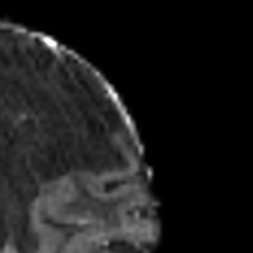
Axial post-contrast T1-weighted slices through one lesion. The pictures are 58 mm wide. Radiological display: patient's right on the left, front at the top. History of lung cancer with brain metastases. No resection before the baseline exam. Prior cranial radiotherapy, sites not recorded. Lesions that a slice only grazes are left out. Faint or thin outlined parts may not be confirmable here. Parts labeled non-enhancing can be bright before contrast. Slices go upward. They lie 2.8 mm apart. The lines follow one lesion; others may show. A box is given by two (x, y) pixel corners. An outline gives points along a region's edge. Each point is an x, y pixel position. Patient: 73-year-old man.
Slice 1: the lesion has no outline here.
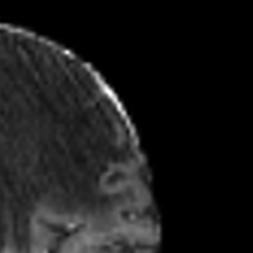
Slice 2: 10 × 2 mm, outline (106, 86) (116, 92) (118, 100) (126, 106) (127, 112) (130, 116) (129, 122) (121, 120) (114, 99) (105, 91).
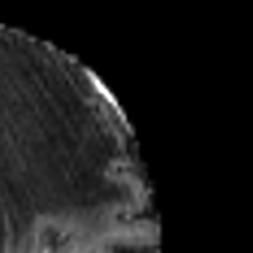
Slice 3: 15 mm from end to end in two parts, parts at outline (87, 68) (97, 73) (100, 82) (104, 84) (111, 93) (114, 94) (114, 103) (109, 102) (104, 94) (97, 93) (96, 87) (87, 80) (85, 75) and box (118, 106)-(127, 123).
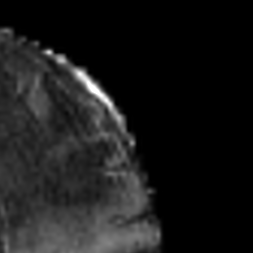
Slice 4: 16 mm long and up to 3 mm thick, outline (79, 66) (83, 66) (91, 79) (96, 82) (98, 90) (104, 93) (117, 106) (121, 117) (120, 122) (105, 110) (105, 105) (99, 101) (98, 97) (91, 93) (84, 83) (78, 80) (76, 72).
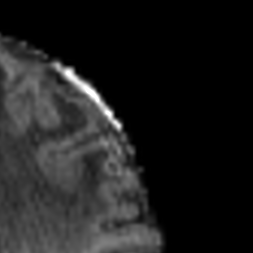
Slice 5: 17 mm long and up to 3 mm thick, outline (67, 66) (74, 66) (76, 73) (83, 75) (91, 88) (105, 97) (109, 109) (115, 114) (114, 121) (106, 120) (96, 110) (96, 105) (90, 101) (88, 94) (66, 80).
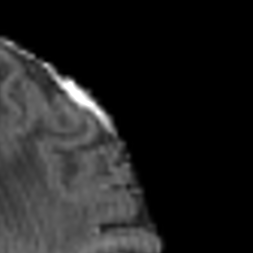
Slice 6: 19 mm long and up to 3 mm thick, outline (52, 75) (58, 75) (63, 81) (74, 81) (75, 87) (78, 90) (83, 90) (99, 106) (100, 112) (105, 115) (109, 127) (113, 132) (108, 133) (101, 130) (95, 116) (85, 111) (82, 106) (76, 103) (73, 97) (61, 90) (51, 80).
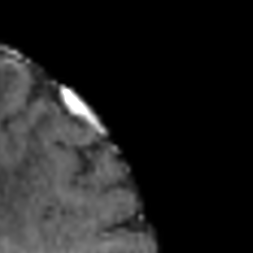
Slice 7: 15 mm long and up to 4 mm thick, outline (61, 84) (87, 106) (99, 121) (100, 129) (106, 132) (92, 130) (85, 121) (66, 111) (65, 98) (60, 95).
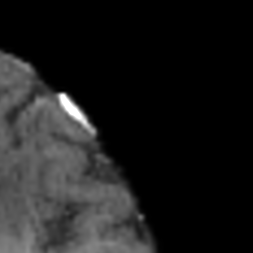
Slice 8: 12 mm from end to end in two parts, parts at outline (63, 93) (87, 115) (87, 123) (77, 121) (60, 104) (60, 94) and box (87, 124)-(97, 133).
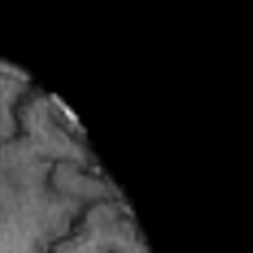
Slice 9: 11 mm from end to end in three parts, parts at box (51, 96)-(57, 103) and box (60, 105)-(66, 112) and box (69, 114)-(75, 120).
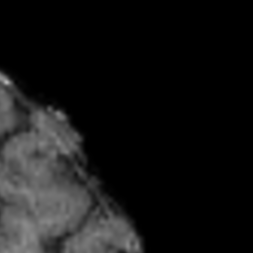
Slice 10: the lesion has no outline here.
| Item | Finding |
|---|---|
| Lesion | plaque-like enhancing deposit over the left frontal region |
| Size | 19 mm in the axial plane and 22 mm in height, 0.56 mL |